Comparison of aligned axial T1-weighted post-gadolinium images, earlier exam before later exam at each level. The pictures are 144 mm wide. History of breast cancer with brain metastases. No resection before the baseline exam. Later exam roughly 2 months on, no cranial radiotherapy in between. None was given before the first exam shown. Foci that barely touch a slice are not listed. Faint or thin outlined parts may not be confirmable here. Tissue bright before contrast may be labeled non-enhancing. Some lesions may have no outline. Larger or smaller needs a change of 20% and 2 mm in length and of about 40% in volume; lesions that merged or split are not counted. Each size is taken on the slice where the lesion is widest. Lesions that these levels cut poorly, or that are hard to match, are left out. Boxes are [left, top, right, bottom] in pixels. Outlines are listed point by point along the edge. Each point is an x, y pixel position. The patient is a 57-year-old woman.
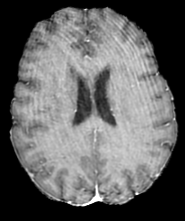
Level 1, earlier: lesion over the right parieto-occipital region, 57 mm, largest parts at box [16, 155, 19, 158] and (26, 170) and (47, 193); lesion over the left parieto-occipital region, 15 mm, faint, parts at (142, 190) and outline 149,184 151,184 151,186 150,186 147,189 and (127, 199).
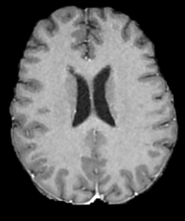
Level 1, later: the lesion over the right parieto-occipital region has a volume of 1.4 mL, previously 2.1 mL, largest parts at outline 39,185 41,185 41,186 43,187 44,190 and outline 48,191 52,194 57,196 61,200 57,200 52,196 50,196 50,195 48,194 and box [76, 201, 92, 205]; the lesion over the left parieto-occipital region has a volume of 1.3 mL, previously 0.39 mL, parts at outline 136,193 139,193 133,199 128,200 124,203 118,204 118,202 122,201 127,198 131,198 134,196 and (151, 182) and outline 160,169 163,169 160,174 160,175 158,177 158,178 157,178 156,180 154,180 155,178 155,176 160,170.
- Outlined metastases on the whole exam: seven earlier, seven now.
- Their volume is 2.6 mL, previously 2.5 mL.